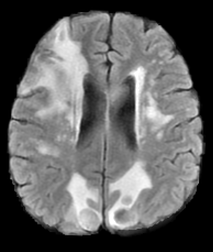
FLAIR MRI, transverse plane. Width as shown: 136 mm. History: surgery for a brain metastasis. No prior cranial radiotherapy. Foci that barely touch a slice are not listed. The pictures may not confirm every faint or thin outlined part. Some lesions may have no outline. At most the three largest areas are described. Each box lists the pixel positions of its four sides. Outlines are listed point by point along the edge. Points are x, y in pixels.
- Bright signal of 61 × 35 mm borders the surgical cavity in the right frontal lobe. Extent of the bright signal: outline (61, 23) (66, 23) (70, 39) (78, 44) (84, 66) (77, 77) (68, 77) (61, 70) (58, 72) (61, 104) (53, 111) (40, 115) (41, 110) (50, 105) (49, 93) (41, 87) (23, 94) (22, 82) (30, 85) (36, 83) (39, 75) (36, 64) (51, 64) (52, 58) (62, 60) (51, 49) (55, 29).
- Bright signal of 47 × 26 mm, edema or treatment change, lies around a 22 × 18 mm lesion in the left parieto-occipital region. Extent of the bright signal: outline (138, 159) (145, 162) (145, 169) (152, 179) (152, 188) (144, 191) (141, 194) (140, 199) (136, 204) (136, 211) (130, 206) (134, 200) (131, 195) (125, 195) (121, 198) (122, 205) (118, 206) (114, 210) (112, 217) (119, 226) (124, 226) (126, 229) (114, 229) (107, 223) (107, 210) (119, 195) (109, 195) (109, 184) (127, 170).
- Edema of 37 × 25 mm surrounds a 19 × 15 mm lesion in the right parieto-occipital region. Extent of the bright signal: box left=66, top=173, right=102, bottom=231.